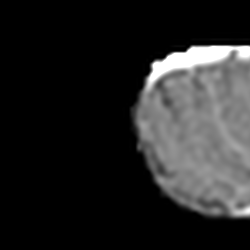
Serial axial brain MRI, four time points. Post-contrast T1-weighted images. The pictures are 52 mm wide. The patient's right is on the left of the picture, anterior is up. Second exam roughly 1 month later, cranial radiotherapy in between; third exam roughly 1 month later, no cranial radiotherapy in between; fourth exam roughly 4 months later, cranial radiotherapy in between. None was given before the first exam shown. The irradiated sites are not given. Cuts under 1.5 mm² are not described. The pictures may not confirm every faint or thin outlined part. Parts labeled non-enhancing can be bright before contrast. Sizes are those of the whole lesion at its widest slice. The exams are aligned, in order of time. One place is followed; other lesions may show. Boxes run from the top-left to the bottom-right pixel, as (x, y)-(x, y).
First exam: no lesion outlined at this place.
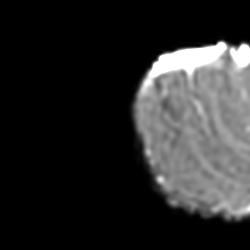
Second exam: no lesion outlined at this place.
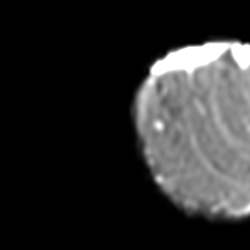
Third exam: 2 mm, 0.007 mL, box (154, 123)-(163, 132).
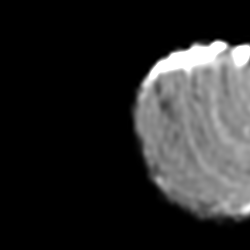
Fourth exam: no lesion outlined at this place.
- Target: a lesion in the right cerebellar hemisphere.
- On the second exam, it has no outline yet.
- On the third exam, it is new, measuring 2 mm.
- On the fourth exam, it has no outline now; it measured 2 mm.